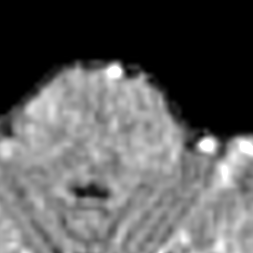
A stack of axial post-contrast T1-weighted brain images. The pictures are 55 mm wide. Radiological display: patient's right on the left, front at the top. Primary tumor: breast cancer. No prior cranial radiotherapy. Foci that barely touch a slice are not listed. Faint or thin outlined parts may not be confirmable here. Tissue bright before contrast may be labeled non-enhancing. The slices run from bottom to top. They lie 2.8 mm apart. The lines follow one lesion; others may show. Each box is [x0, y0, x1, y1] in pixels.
Slice 1: the lesion has no outline here.
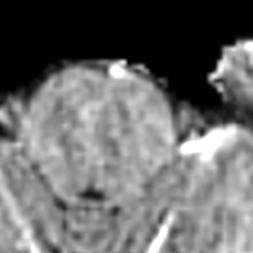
Slice 2: 7 × 4 mm, box [79, 101, 105, 124].
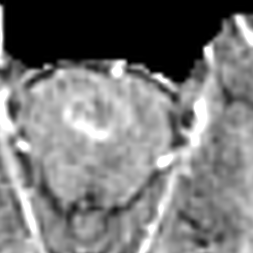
Slice 3: 14 × 12 mm, with a non-enhancing core, box [63, 91, 127, 143].
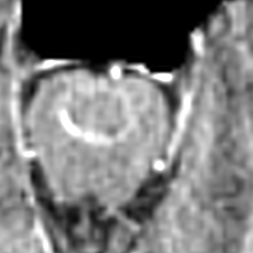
Slice 4: 18 × 14 mm, with a non-enhancing core, box [56, 82, 137, 146].
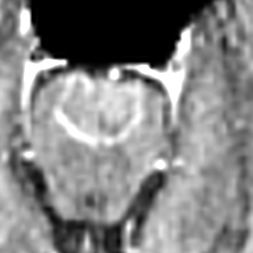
Slice 5: 19 × 16 mm, with a non-enhancing core, box [53, 72, 140, 146].
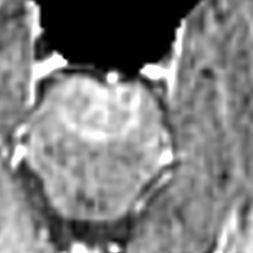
Slice 6: 18 × 14 mm, with a non-enhancing core, box [63, 79, 140, 143].
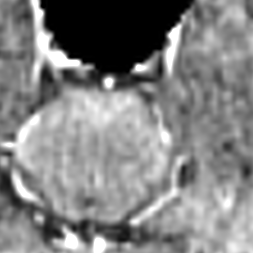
Slice 7: 8 × 7 mm, box [85, 98, 121, 124].
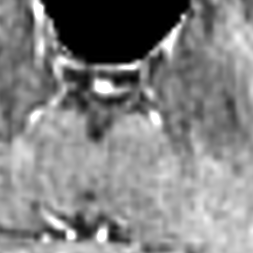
Slice 8: the lesion has no outline here.
There is a centrally non-enhancing metastasis in the brainstem. Overall size: 19 × 16 mm axially, 15 mm craniocaudally; volume 2.0 mL. The non-enhancing core makes up 35% of its volume.